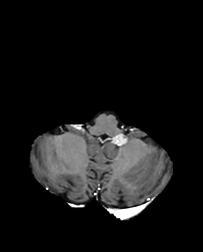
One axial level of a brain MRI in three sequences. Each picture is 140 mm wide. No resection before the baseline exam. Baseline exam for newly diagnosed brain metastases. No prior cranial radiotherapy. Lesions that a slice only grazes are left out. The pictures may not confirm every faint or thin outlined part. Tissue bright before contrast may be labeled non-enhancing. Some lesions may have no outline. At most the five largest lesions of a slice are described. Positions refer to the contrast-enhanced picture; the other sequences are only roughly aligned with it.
Contrast-enhanced T1-weighted image.
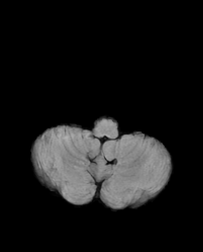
T2 FLAIR image.
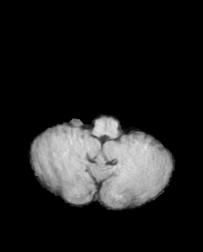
Unenhanced T1-weighted image.
- Two lesions are outlined on this slice.
- There is a sheet-like enhancing lesion over the right cerebellar hemisphere, measuring 8 × 5 mm.
- A metastatic lesion in the left posterior fossa measures 12 × 10 mm.